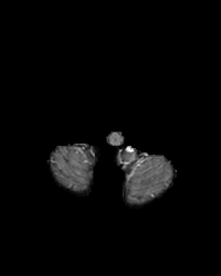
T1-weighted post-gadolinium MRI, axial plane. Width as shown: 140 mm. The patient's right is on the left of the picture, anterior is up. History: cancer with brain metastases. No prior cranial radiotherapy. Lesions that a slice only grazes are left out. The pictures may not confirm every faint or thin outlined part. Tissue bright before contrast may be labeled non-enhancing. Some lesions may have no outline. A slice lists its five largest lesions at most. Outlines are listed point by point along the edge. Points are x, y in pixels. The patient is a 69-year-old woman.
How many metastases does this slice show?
One: 6 × 4 mm in the left medial cerebellum.
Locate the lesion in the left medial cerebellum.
Outline 128,146 131,146 135,150 134,152 127,152 125,150.
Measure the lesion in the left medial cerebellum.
About 6 × 4 mm.